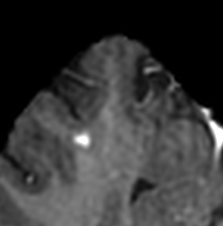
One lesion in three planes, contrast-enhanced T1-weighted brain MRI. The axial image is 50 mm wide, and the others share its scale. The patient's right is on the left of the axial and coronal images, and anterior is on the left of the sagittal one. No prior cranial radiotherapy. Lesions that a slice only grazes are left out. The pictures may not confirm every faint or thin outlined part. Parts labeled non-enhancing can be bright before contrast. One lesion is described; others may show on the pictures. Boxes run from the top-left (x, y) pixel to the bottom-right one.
Axial: 5 mm, box (74, 130) to (93, 152).
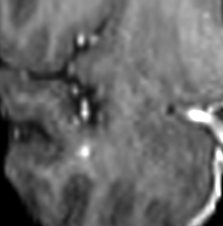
Coronal: 6 × 5 mm, box (74, 143) to (92, 165).
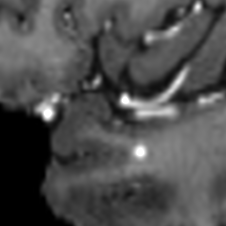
Sagittal: 6 × 5 mm, box (130, 143) to (153, 165).
There is a lesion in the right temporal lobe. Overall size: 5 mm axially, 5 mm craniocaudally; volume 0.06 mL. The part labeled non-enhancing makes up 52% of its volume.